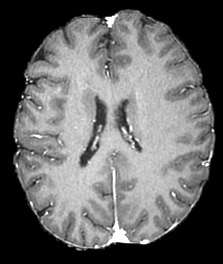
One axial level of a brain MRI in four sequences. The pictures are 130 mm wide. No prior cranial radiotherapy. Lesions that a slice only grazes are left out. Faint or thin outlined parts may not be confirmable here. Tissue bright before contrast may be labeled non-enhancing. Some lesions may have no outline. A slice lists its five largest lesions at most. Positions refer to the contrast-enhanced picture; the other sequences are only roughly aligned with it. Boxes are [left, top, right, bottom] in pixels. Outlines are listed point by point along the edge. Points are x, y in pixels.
T1-weighted post-gadolinium image.
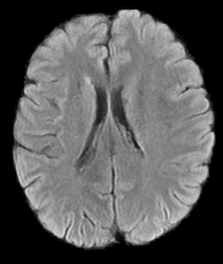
FLAIR image.
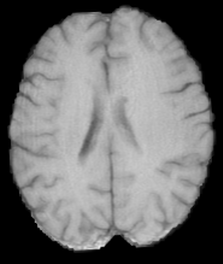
Pre-contrast T1-weighted image.
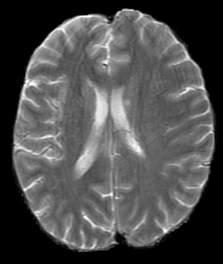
T2-weighted image.
There is a metastasis in the right temporoparietal region, measuring 4 mm. Position: box [26, 155, 31, 160]. In the right frontal lobe there is a metastasis, 2 mm. There is no edema around it at this level. In the picture: box [58, 87, 61, 91]. A faint lesion, 5 × 4 mm, lies in the right cerebral hemisphere. There is no edema around it at this level. In the picture: outline 63,148 66,148 66,155 62,155 59,152 59,149.